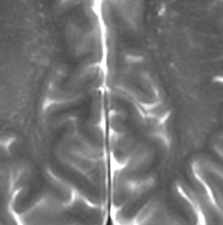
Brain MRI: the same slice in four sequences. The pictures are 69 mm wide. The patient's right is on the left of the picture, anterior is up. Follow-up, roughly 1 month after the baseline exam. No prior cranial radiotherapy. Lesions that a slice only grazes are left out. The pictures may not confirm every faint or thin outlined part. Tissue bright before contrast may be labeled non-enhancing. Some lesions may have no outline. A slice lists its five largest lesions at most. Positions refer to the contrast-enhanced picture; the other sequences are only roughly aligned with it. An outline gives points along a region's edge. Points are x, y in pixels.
T2-weighted image.
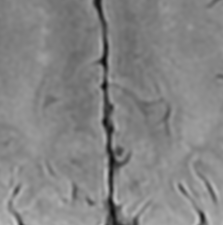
FLAIR image.
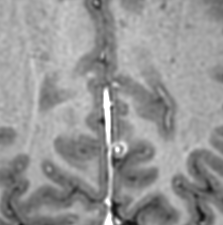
T1-weighted post-gadolinium image.
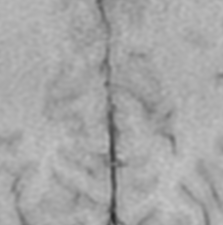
Unenhanced T1-weighted image.
Findings: An enhancing nodule, 6 × 5 mm, lies in the paramedian parietal region. There is no edema around it at this level. In the picture: outline 120,140 126,140 129,146 126,158 115,157 119,149 114,144.
Impression: Enhancing nodule in the paramedian parietal region.